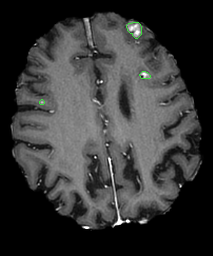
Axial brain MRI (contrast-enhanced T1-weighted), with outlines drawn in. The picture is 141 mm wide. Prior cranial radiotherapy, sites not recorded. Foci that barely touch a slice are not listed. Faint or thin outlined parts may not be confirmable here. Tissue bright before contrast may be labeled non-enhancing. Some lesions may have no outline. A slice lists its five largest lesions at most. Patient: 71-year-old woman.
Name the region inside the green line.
There is a metastasis in the right frontal lobe, measuring 3 mm. A metastasis in the left frontal lobe measures 11 × 9 mm. There is an enhancing metastasis in the left frontal lobe, measuring 7 × 5 mm.